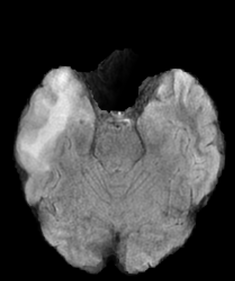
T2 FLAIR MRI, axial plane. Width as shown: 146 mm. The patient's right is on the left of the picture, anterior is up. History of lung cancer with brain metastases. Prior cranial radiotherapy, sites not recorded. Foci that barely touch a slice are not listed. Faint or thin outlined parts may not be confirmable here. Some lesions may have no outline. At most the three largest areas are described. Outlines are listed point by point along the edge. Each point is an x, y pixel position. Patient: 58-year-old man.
- Edema of 66 × 26 mm is seen at this level, with no outlined lesion in it. Extent of the bright signal: outline (58, 71) (68, 71) (70, 80) (78, 87) (74, 114) (56, 141) (50, 170) (32, 171) (22, 164) (18, 143) (25, 132) (38, 127) (34, 101) (39, 93) (54, 98) (48, 78).